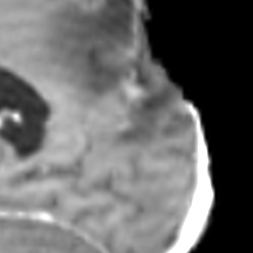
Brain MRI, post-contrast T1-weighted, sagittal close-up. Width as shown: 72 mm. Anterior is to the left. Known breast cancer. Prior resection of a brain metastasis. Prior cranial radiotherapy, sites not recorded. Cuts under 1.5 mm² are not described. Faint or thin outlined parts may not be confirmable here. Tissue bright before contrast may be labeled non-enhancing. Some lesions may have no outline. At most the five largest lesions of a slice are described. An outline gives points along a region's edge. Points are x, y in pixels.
- Postoperative cavity in the right parieto-occipital region, 32 × 21 mm. Position: parts at outline (118, 68) (123, 68) (124, 74) (120, 77) (115, 88) (106, 90) (104, 88) (105, 83) (109, 80) (110, 75) and outline (145, 48) (151, 49) (154, 61) (166, 69) (169, 81) (190, 100) (198, 116) (196, 149) (164, 146) (153, 149) (148, 156) (134, 155) (134, 132) (129, 128) (127, 112) (131, 104) (148, 95) (146, 90) (136, 86) (134, 66).
- Enhancement along the surgical cavity, 31 mm long and up to 8 mm thick, lies in the right parieto-occipital region. Position: outline (136, 33) (141, 34) (149, 46) (142, 52) (141, 62) (134, 66) (137, 85) (148, 90) (148, 97) (137, 102) (140, 106) (130, 106) (127, 131) (119, 130) (117, 117) (112, 117) (109, 124) (91, 124) (85, 127) (87, 115) (104, 110) (102, 101) (105, 93) (116, 86) (119, 76) (124, 72) (117, 65) (118, 58) (112, 52) (122, 48).